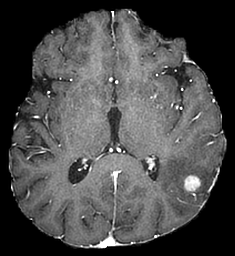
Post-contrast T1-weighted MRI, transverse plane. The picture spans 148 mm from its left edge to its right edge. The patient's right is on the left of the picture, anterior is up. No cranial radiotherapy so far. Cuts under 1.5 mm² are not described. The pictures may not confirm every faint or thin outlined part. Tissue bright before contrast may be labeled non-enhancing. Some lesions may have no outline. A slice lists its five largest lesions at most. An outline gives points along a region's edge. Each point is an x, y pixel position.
- There is a metastatic lesion in the left temporoparietal region, measuring 12 × 11 mm. In the picture: outline 190,174 197,176 201,180 201,186 197,191 194,192 187,192 183,187 183,180.